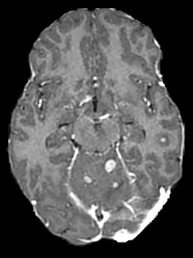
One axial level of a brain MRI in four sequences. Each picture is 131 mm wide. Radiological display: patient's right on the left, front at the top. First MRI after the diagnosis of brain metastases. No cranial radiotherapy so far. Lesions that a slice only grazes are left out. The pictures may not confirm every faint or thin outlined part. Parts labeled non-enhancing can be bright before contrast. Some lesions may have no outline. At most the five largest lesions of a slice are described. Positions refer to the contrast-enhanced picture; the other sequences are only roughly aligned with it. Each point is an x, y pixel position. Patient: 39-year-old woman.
Post-contrast T1-weighted image.
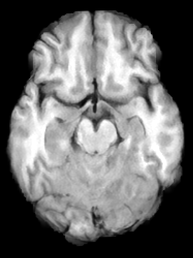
Pre-contrast T1-weighted image.
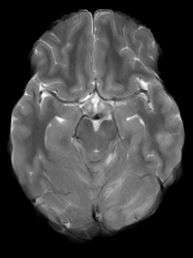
T2-weighted image.
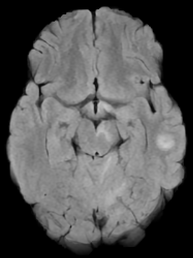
FLAIR image.
Four metastases lie at this level. In the right medial cerebellum there is a metastasis, 6 × 4 mm. In the picture: (88, 180). In the left medial cerebellum there is an enhancing nodule, 10 × 8 mm. Bright T2/FLAIR signal (edema) of 6 × 3 mm is outlined beside it. In the picture: (110, 164). In the left cerebellar hemisphere there is a metastasis, 5 × 4 mm. Bright T2/FLAIR signal (edema) of 20 × 10 mm surrounds it. In the picture: (115, 184). In the left temporal lobe there is a metastasis, 4 mm. T2/FLAIR-bright signal around it, in keeping with edema, spans 12 × 11 mm. Position: (162, 139).